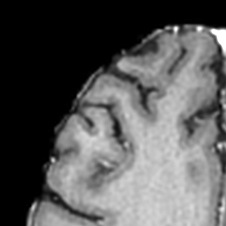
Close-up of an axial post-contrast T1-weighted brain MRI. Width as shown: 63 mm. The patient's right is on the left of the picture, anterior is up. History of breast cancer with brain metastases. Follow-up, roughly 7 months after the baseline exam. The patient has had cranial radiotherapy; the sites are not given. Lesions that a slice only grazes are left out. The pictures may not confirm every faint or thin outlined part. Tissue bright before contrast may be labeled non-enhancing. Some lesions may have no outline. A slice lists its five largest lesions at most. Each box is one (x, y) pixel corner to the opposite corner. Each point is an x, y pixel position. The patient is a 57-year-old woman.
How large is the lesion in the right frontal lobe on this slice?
About 4 mm.
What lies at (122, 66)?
A metastasis, 4 mm, lies in the right frontal lobe.